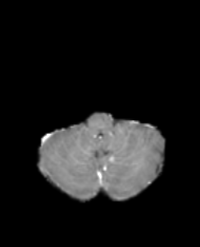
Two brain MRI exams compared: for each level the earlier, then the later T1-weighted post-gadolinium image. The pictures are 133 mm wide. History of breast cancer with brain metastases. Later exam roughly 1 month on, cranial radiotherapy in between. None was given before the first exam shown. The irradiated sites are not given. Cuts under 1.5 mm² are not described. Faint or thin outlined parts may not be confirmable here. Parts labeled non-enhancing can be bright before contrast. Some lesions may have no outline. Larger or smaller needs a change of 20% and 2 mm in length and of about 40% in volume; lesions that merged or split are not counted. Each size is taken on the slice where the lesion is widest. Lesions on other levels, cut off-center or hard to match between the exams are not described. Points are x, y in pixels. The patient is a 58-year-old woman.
Level 1, earlier: lesion in the left medial cerebellum, 5 mm, (112, 158).
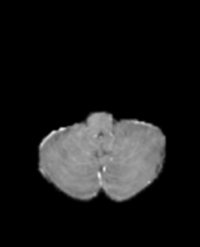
Level 1, later: the lesion in the left medial cerebellum measures 4 mm against 5 mm before (volume 0.06 to 0.01 mL), (111, 157).
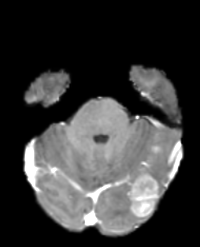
Level 2, earlier: lesion near the tentorium on the left, 35 mm, (143, 191).
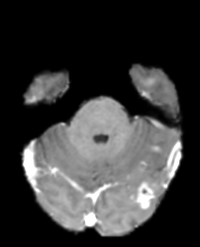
Level 2, later: the lesion near the tentorium on the left has shrunk from 35 to 22 mm (volume 11 to 2.1 mL), parts at (131, 197) and (145, 191).
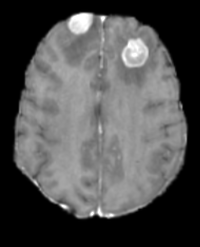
Level 3, earlier: lesion in the right frontal lobe, 22 mm, (80, 24); lesion in the left frontal lobe, 21 mm, (134, 55).
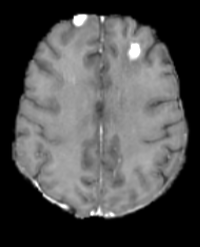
Level 3, later: the lesion in the right frontal lobe has shrunk from 22 to 15 mm (volume 3.8 to 1.1 mL), (78, 21); the lesion in the left frontal lobe has shrunk from 21 to 14 mm (volume 3.1 to 0.65 mL), (134, 52).
Outlined metastases on the whole exam: four earlier, four now. Their total volume went from 18 to 3.8 mL. Among the lesions described: three smaller.